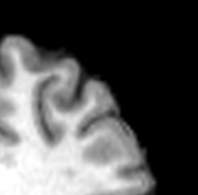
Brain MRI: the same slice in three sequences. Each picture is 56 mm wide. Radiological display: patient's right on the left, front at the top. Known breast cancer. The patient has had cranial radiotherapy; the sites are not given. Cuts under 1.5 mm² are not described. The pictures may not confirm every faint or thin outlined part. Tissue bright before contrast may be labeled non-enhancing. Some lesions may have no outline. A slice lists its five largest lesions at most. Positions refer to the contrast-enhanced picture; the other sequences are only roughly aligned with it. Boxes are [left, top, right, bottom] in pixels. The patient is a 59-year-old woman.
Unenhanced T1-weighted image.
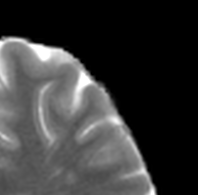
T2-weighted image.
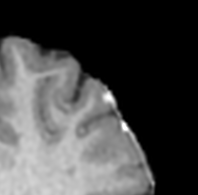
Contrast-enhanced T1-weighted image.
Findings: There is an enhancing metastasis in the left frontal lobe, measuring 5 × 4 mm. In the picture: box [100, 90, 115, 104].
Impression: Metastasis in the left frontal lobe.